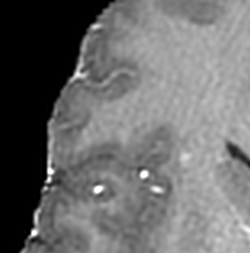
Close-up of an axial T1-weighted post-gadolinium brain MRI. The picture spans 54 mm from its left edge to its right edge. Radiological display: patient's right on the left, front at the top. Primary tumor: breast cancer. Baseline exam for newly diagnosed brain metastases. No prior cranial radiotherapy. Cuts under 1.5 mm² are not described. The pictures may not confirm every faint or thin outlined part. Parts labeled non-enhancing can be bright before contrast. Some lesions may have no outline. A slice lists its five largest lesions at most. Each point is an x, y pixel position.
Findings: In the right subinsular region there is an enhancing metastasis, 2 mm. Location in the picture: (184, 156).
Impression: Enhancing metastasis in the right subinsular region.